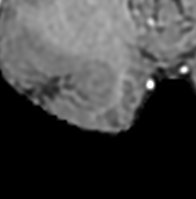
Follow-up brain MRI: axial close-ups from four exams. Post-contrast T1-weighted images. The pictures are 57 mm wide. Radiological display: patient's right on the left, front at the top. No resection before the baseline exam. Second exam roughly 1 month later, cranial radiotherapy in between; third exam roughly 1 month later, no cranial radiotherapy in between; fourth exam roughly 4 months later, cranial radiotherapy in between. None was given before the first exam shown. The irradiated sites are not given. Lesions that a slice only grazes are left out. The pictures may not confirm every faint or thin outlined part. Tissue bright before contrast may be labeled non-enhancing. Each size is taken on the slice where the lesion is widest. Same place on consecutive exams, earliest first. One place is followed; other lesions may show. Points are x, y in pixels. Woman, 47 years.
First exam: no lesion outlined at this place.
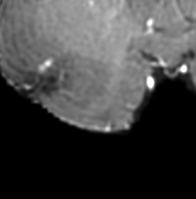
Second exam: no lesion outlined at this place.
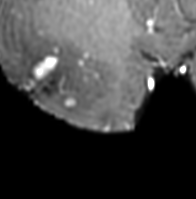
Third exam: 4 mm, 0.02 mL, (69, 100).
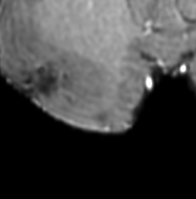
Fourth exam: no lesion outlined at this place.
- The images follow a metastasis in the right cerebellar hemisphere.
- On the second exam, it has no outline yet.
- On the third exam, it was not there before and measures 4 mm.
- On the fourth exam, it is not outlined any more (4 mm before).